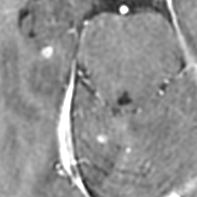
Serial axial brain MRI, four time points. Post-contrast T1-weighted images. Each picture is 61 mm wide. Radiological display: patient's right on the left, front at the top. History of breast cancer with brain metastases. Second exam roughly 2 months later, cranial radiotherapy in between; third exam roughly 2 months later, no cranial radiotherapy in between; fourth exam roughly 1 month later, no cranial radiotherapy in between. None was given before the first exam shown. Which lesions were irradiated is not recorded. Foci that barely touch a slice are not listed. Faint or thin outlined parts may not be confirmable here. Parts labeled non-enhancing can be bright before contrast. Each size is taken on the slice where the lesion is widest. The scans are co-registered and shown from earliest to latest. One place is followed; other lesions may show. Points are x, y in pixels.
First exam: 5 × 4 mm, 0.04 mL, (101, 139).
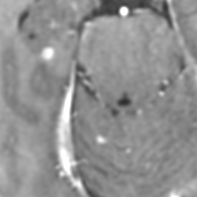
Second exam: 5 mm, 0.04 mL, (101, 139).
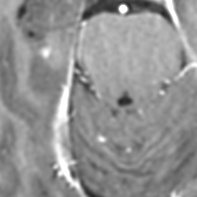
Third exam: 5 × 2 mm, 0.03 mL, (101, 139).
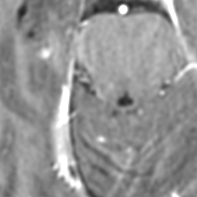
Fourth exam: 4 mm, 0.02 mL, (100, 140).
The images follow a lesion in the right medial cerebellum. On the second exam, it is about the same size (5 and 5 mm). On the third exam, it measures 5 mm, previously 5 mm (volume 0.04 to 0.03 mL). On the fourth exam, it measures 4 mm against 5 mm before (volume 0.03 to 0.02 mL).